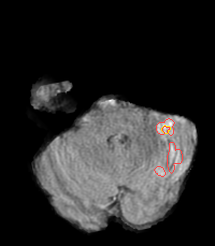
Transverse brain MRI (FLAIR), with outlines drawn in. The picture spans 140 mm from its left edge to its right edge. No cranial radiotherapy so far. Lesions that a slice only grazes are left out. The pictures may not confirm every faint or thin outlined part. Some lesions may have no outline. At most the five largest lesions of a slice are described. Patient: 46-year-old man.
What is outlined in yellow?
Postoperative cavity in the left cerebellar hemisphere, 6 × 5 mm.
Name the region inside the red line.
Edema, covering 1.9 cm² of this slice.